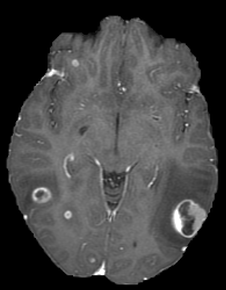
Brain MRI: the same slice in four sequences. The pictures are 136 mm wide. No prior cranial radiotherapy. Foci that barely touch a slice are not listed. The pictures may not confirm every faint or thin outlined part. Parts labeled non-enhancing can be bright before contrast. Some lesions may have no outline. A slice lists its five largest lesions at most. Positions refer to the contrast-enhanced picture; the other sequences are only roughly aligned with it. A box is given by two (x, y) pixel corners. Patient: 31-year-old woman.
Contrast-enhanced T1-weighted image.
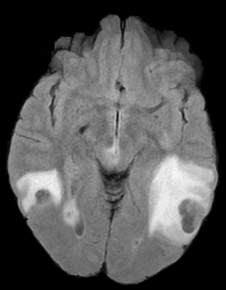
T2 FLAIR image.
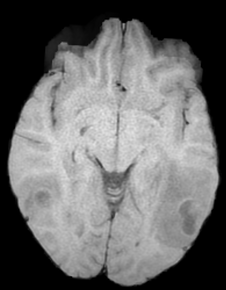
Pre-contrast T1-weighted image.
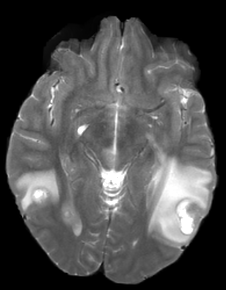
T2-weighted image.
Five lesions are outlined on this slice. A ring-enhancing lesion, 13 × 12 mm, lies in the right temporoparietal region. It has a non-enhancing center. T2/FLAIR-bright signal around it, in keeping with edema, spans 32 × 29 mm. Position: box (31, 187)-(52, 204). There is an enhancing nodule in the right temporo-occipital region, measuring 6 × 5 mm. Bright T2/FLAIR signal (edema) of 16 × 10 mm surrounds it. Position: box (64, 210)-(72, 219). In the right frontal lobe there is an enhancing metastasis, 6 × 5 mm. Position: box (72, 58)-(79, 67). An enhancing lesion in the right occipital lobe measures 4 mm. Position: box (90, 258)-(96, 264). A ring-enhancing metastasis in the left temporoparietal region measures 24 × 22 mm. It is ring-enhancing. Surrounding edema measures 56 × 44 mm on this slice. In the picture: box (172, 199)-(207, 239).